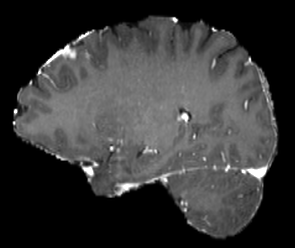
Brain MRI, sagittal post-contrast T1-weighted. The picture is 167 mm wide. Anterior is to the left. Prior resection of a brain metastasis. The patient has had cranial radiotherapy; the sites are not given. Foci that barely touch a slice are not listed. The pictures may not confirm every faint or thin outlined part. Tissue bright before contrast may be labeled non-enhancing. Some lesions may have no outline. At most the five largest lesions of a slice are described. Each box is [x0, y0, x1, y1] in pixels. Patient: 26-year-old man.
There is a surgical cavity in the right frontal lobe, 4 mm on this slice. Position: box [69, 53, 74, 59]. Enhancing tissue at the cavity margin, 16 × 8 mm in two parts, lies in the right frontal lobe. Position: parts at box [62, 49, 78, 62] and box [87, 54, 91, 59]. At the surface of the right temporal lobe there is a poorly enhancing lesion, 4 mm. Location in the picture: box [107, 194, 114, 198].